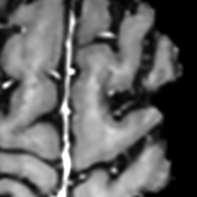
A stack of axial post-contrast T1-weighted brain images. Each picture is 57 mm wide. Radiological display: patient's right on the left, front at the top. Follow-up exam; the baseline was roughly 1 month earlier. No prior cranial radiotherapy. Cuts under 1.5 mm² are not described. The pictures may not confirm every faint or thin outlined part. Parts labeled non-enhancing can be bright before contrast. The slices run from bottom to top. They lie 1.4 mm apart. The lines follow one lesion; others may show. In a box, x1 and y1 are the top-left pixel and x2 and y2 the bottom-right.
Slice 1: the lesion has no outline here.
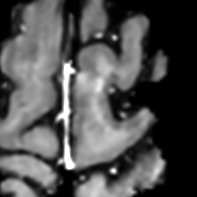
Slice 2: 8 × 4 mm in two parts, parts at box x1=77 y1=74 x2=87 y2=82 and box x1=94 y1=77 x2=104 y2=92.
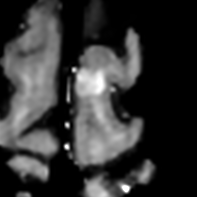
Slice 3: 10 × 9 mm, box x1=74 y1=67 x2=105 y2=96.
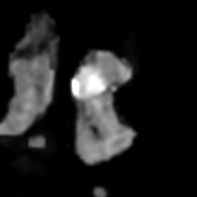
Slice 4: 10 × 9 mm, box x1=77 y1=65 x2=106 y2=96.
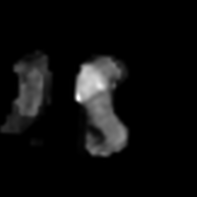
Slice 5: 10 × 9 mm, box x1=79 y1=65 x2=106 y2=99.
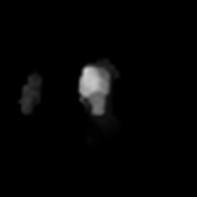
Slice 6: 10 × 8 mm, box x1=79 y1=65 x2=104 y2=96.
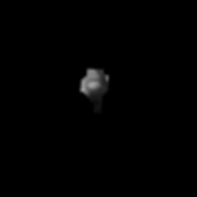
Slice 7: 7 × 5 mm, box x1=82 y1=67 x2=98 y2=89.
- There is an enhancing metastasis in the left frontal region.
- Overall size: 10 × 9 mm axially, 8 mm craniocaudally; volume 0.35 mL.